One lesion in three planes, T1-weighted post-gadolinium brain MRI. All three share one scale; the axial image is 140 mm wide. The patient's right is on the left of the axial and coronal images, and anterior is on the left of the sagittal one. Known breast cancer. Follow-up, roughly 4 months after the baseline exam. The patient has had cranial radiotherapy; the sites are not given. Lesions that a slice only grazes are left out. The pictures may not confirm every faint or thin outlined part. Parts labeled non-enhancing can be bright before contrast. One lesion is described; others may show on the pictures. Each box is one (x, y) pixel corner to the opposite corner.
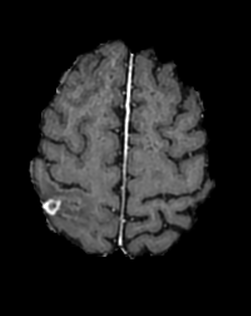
Axial: 12 × 10 mm, box (42, 198) to (61, 216).
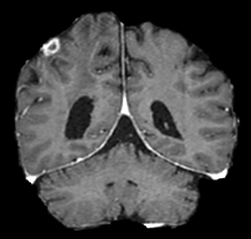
Coronal: 13 × 10 mm, box (42, 37) to (61, 56).
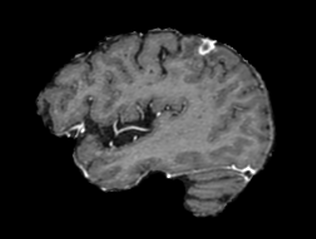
Sagittal: 11 × 9 mm, box (198, 38) to (216, 55).
- The images show an enhancing lesion in the right parietal lobe.
- Overall size: 12 × 10 mm axially, 10 mm craniocaudally; volume 0.47 mL.